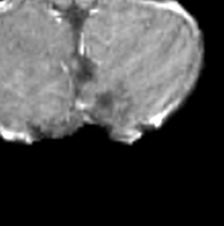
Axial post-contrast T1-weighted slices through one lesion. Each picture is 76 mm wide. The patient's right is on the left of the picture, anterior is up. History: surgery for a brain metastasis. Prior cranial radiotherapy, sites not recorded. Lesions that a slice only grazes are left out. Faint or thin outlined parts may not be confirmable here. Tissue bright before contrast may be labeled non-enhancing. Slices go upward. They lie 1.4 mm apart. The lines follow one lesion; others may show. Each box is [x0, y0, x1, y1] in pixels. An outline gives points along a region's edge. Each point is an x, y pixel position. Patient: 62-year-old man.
Slice 1: the lesion has no outline here.
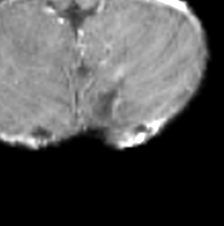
Slice 2: 4 mm, box [114, 67, 125, 77].
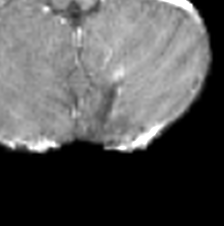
Slice 3: 10 × 6 mm in two parts, parts at box [110, 67, 125, 83] and box [118, 88, 125, 95].
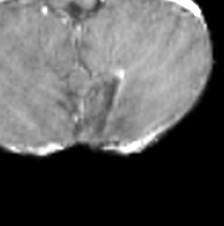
Slice 4: 12 mm long and up to 3 mm thick, outline 111,69 124,69 127,79 125,88 121,91 118,102 114,101 114,93 118,90 120,86 120,79 117,76 112,75 110,72.
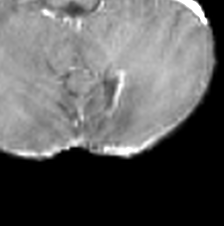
Slice 5: 17 mm long and up to 3 mm thick, outline 119,69 127,71 125,88 121,91 118,110 110,117 106,116 106,111 112,104 114,89 118,86 118,79 114,76.
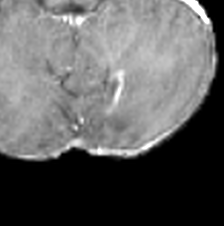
Slice 6: 17 mm long and up to 3 mm thick, outline 119,69 125,71 125,88 121,91 118,106 107,116 106,107 111,104 114,91 118,88 118,79 116,78 113,82 108,82 106,78.
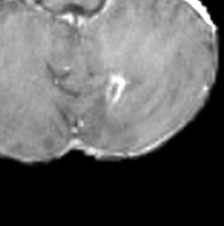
Slice 7: 13 mm long and up to 3 mm thick, box [106, 73, 125, 109].
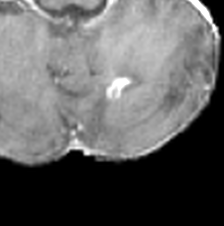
Slice 8: 11 × 6 mm, box [106, 77, 133, 101].
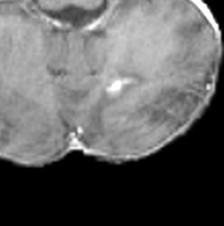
Slice 9: 10 mm long and up to 4 mm thick, box [106, 77, 133, 98].
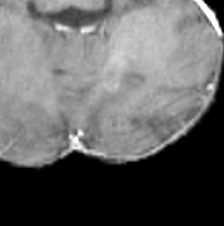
Slice 10: the lesion has no outline here.
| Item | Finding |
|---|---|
| Lesion | enhancement along the surgical cavity in the left cerebellar hemisphere |
| Size | 17 mm in the axial plane and 12 mm in height, 0.34 mL |